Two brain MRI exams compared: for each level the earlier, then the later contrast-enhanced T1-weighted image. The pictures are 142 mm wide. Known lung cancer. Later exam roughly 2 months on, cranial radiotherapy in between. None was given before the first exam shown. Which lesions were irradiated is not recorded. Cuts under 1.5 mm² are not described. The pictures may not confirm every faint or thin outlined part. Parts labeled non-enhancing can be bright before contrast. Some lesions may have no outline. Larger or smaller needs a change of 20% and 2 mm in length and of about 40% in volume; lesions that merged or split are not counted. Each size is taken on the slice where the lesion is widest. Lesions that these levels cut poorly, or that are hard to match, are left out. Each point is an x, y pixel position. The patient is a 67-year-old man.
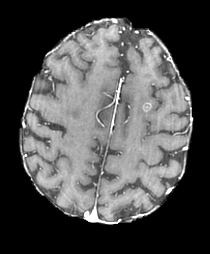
Level 1, earlier: lesion in the left frontal lobe, 9 mm, faint, (146, 106).
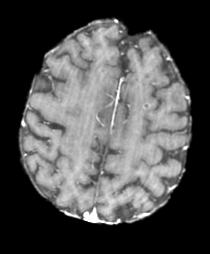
Level 1, later: the lesion in the left frontal lobe measures 7 mm against 9 mm before (volume 0.22 to 0.10 mL), (147, 105).
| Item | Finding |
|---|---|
| Outlined metastases | 1 earlier, 1 later |
| Their volume | 0.22 to 0.10 mL |